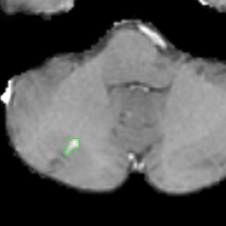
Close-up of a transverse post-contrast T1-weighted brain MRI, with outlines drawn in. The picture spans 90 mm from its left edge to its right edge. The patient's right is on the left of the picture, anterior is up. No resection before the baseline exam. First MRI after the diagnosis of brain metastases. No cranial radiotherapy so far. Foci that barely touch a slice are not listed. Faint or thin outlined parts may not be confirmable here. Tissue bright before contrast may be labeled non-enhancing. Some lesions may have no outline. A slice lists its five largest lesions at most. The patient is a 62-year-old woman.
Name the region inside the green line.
There is a metastasis in the right cerebellar hemisphere, measuring 8 × 5 mm.